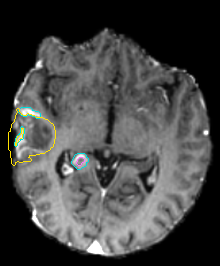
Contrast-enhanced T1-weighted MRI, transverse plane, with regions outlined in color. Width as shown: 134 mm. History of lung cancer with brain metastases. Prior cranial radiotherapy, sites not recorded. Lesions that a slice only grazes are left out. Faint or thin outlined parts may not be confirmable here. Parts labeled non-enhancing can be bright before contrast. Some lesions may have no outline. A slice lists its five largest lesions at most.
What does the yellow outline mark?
Postoperative cavity in the right temporoparietal region, 35 × 32 mm.
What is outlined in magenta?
The non-enhancing core, 5 × 4 mm.
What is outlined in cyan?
Enhancing tissue at the cavity margin in the right temporal lobe measures 12 mm long and up to 3 mm thick. Enhancing tissue at the cavity margin in the right frontotemporal region measures 14 mm long and up to 5 mm thick. An enhancing lesion in the right cerebral hemisphere measures 10 × 9 mm. It has a non-enhancing center.